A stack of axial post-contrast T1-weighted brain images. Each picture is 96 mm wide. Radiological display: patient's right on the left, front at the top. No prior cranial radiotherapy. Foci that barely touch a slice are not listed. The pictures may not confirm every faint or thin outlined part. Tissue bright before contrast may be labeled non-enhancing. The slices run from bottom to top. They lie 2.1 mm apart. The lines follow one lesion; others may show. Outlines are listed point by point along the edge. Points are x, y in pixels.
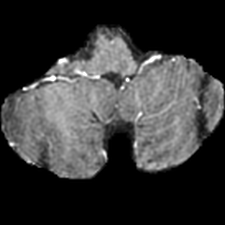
Slice 1: the lesion has no outline here.
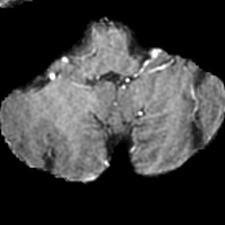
Slice 2: 6 × 5 mm, outline 88,172 95,173 96,179 87,184 83,177.
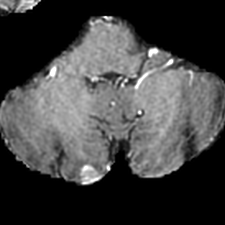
Slice 3: 10 × 9 mm, outline 85,164 95,166 100,176 98,181 92,184 84,184 80,180 80,167.
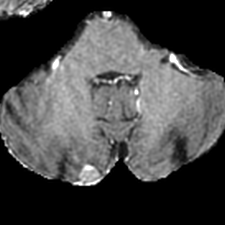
Slice 4: 9 × 9 mm, outline 87,164 95,166 100,174 99,180 95,184 84,184 80,181 79,173.
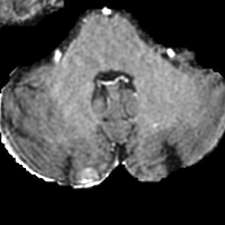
Slice 5: 8 × 7 mm, outline 87,168 94,168 99,174 99,178 92,184 85,184 80,181 80,172.
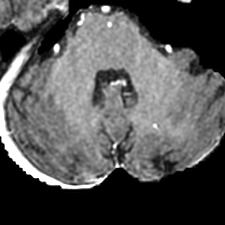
Slice 6: 6 × 4 mm, outline 86,172 94,174 95,181 86,181 84,178 84,173.
There is an enhancing lesion in the right cerebellar hemisphere. Overall size: 10 × 9 mm axially, 10 mm craniocaudally; volume 0.37 mL.